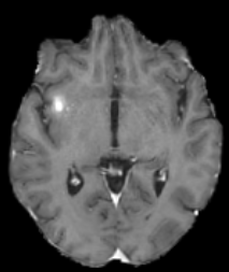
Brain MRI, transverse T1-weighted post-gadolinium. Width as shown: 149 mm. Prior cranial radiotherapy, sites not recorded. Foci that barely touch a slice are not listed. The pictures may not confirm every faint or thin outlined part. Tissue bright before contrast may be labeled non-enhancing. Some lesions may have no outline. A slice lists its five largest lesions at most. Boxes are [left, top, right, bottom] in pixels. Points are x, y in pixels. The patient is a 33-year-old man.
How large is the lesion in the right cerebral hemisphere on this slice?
About 17 × 13 mm.
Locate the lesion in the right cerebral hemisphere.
Box [50, 93, 69, 117].